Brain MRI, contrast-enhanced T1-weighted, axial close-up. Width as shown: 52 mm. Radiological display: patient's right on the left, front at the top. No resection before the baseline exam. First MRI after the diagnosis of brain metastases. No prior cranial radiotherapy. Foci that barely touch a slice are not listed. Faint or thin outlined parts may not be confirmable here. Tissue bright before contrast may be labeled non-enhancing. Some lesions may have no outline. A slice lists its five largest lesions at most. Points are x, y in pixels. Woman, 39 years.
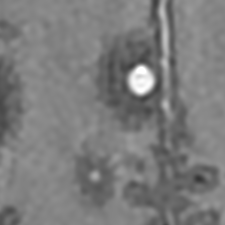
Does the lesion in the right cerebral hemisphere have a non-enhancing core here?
No non-enhancing core is outlined in it.
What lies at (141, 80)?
There is an enhancing metastasis in the right cerebral hemisphere, measuring 8 × 7 mm.
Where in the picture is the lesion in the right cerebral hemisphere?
(141, 80).